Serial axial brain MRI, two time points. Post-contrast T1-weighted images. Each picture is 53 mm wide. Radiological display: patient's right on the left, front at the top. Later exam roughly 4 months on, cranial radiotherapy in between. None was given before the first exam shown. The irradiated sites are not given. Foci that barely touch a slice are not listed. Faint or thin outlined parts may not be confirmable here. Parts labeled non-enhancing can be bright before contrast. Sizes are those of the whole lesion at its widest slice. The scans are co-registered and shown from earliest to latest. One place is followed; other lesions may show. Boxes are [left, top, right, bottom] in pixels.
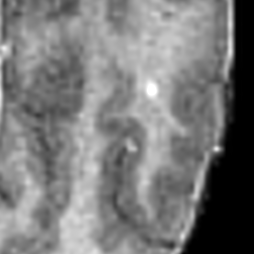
First exam: 4 mm, 0.02 mL, box [147, 81, 158, 97].
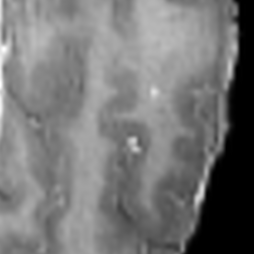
Second exam: 3 mm, 0.006 mL, box [150, 83, 160, 97].
- The images follow a metastasis in the left temporal lobe.
- On the second exam, it measures 3 mm, previously 4 mm (volume 0.02 to 0.006 mL).